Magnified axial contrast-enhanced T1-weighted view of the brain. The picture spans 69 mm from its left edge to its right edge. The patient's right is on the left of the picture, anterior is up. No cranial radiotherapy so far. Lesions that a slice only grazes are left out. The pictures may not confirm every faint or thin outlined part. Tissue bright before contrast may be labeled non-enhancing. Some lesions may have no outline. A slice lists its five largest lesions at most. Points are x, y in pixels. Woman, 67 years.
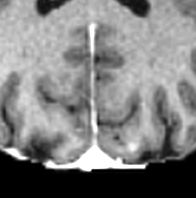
A metastasis in the left parieto-occipital region measures 4 mm. Position: (131, 146).